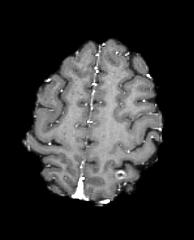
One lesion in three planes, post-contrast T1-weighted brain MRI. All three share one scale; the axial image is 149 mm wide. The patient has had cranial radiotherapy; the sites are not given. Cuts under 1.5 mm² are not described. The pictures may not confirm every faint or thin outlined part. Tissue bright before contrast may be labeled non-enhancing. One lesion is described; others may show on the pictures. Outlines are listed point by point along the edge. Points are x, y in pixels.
Axial: 9 × 9 mm, outline 119,169 122,169 126,173 126,177 123,180 117,180 114,175.
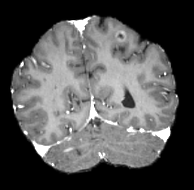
Coronal: 10 × 9 mm, outline 120,30 125,31 126,35 125,41 123,42 117,41 117,39 114,35 116,34 116,31.
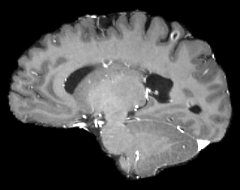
Sagittal: 10 × 8 mm, outline 174,30 177,30 180,32 180,38 178,39 176,42 172,42 169,38 169,35 170,35.
There is a metastasis in the left parietal lobe. Overall size: 9 × 9 mm axially, 9 mm craniocaudally; volume 0.30 mL. About 13% of the lesion does not enhance.